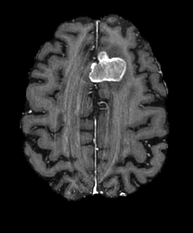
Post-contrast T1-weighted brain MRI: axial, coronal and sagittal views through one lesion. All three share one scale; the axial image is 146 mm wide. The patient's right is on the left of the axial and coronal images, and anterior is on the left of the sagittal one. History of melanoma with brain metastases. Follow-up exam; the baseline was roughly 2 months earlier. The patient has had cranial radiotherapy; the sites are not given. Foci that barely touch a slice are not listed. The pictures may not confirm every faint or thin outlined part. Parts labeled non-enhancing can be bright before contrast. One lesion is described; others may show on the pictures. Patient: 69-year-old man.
Axial: 31 × 27 mm.
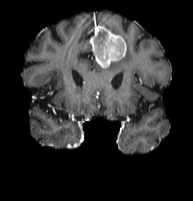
Coronal: 33 × 28 mm.
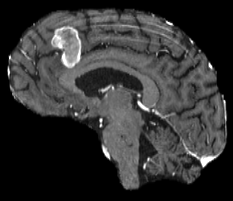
Sagittal: 32 × 24 mm.
- The images show a metastasis in the left frontal lobe.
- It measures 31 × 27 mm in the axial plane and 32 mm in total height, with a volume of 9.1 mL.
- The part labeled non-enhancing makes up 58% of its volume.